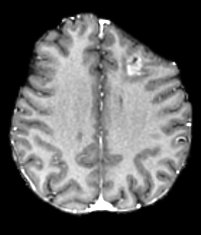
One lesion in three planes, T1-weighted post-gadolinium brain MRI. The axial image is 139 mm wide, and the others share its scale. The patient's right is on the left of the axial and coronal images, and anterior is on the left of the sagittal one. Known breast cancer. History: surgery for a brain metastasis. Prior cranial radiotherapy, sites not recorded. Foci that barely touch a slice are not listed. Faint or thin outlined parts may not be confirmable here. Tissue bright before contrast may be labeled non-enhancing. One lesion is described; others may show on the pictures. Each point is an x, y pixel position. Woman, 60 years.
Axial: 15 × 14 mm, (132, 69).
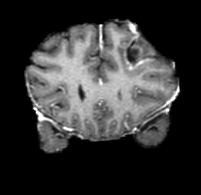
Coronal: 13 mm long and up to 4 mm thick, (131, 67).
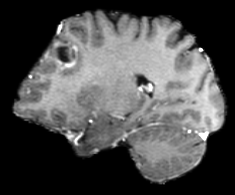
Sagittal: 13 mm long and up to 4 mm thick, (63, 66).
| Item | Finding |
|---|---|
| Lesion | enhancing tissue at the cavity margin in the left frontal lobe |
| Size | 15 mm in the axial plane and 7 mm in height, 0.40 mL |